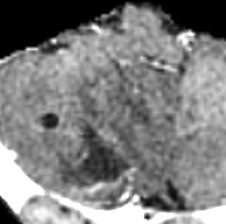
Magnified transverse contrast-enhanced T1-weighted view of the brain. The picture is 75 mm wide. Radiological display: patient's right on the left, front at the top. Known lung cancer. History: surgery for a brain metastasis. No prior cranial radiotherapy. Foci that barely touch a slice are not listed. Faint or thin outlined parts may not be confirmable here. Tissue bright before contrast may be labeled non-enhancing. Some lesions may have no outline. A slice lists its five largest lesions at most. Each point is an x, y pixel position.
Findings: Postoperative cavity in the right cerebellar hemisphere, 32 × 17 mm. Position: parts at (53, 152) and (102, 169). In the right cerebellar hemisphere there is enhancing tissue at the cavity margin, 5 mm. It barely stands out from the surrounding brain here. Location in the picture: (39, 128). There is enhancing tissue at the cavity margin in the right cerebellar hemisphere, measuring 12 × 7 mm in two parts. It barely stands out from the surrounding brain here. In the picture: parts at (61, 120) and (73, 131). In the right cerebellar hemisphere there is enhancing tissue at the cavity margin, 22 × 15 mm in three parts. In the picture: parts at (96, 186) and (102, 132) and (125, 175). Enhancement along the surgical cavity, 7 × 3 mm, lies in the cerebellum near the midline. It barely stands out from the surrounding brain here. Location in the picture: (124, 195).
Impression: Enhancement along the surgical cavity in the right cerebellar hemisphere.